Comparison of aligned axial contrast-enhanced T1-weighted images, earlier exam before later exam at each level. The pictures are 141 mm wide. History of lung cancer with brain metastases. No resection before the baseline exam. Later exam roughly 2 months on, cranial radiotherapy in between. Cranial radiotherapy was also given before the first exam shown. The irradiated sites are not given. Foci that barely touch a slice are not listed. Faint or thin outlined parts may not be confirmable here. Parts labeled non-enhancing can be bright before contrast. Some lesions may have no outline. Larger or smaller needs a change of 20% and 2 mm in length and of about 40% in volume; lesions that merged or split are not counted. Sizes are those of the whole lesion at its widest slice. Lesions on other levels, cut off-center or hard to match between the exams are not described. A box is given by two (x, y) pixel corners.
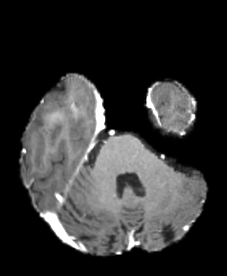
Level 1, earlier: lesion in the left cerebellar hemisphere, 4 mm, box (184, 226)-(188, 230).
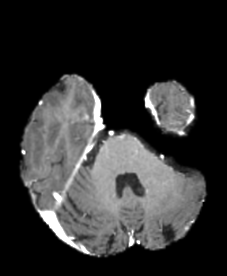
Level 1, later: the lesion in the left cerebellar hemisphere measures 3 mm, previously 4 mm (volume 0.02 to 0.01 mL), box (185, 226)-(188, 230).
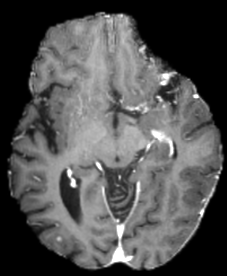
Level 2, earlier: lesion in the right parieto-occipital region, 4 mm, box (55, 237)-(62, 241).
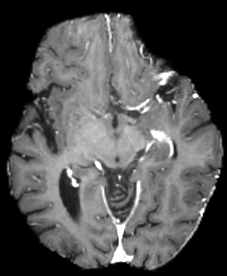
Level 2, later: the lesion in the right parieto-occipital region measures 3 mm, previously 4 mm (volume 0.02 to 0.006 mL), box (58, 238)-(60, 240).
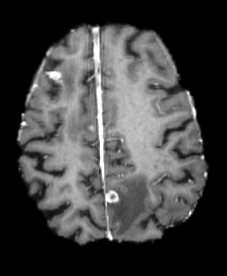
Level 3, earlier: lesion in the right frontal lobe, 10 mm; lesion in the left parietal lobe, 10 mm.
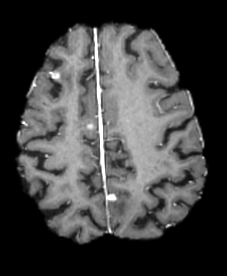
Level 3, later: the lesion in the right frontal lobe has shrunk from 10 to 7 mm; the lesion in the left parietal lobe has shrunk from 10 to 8 mm.
Findings: Among the lesions described: two smaller.